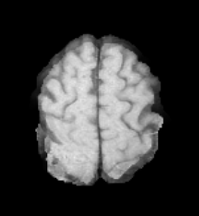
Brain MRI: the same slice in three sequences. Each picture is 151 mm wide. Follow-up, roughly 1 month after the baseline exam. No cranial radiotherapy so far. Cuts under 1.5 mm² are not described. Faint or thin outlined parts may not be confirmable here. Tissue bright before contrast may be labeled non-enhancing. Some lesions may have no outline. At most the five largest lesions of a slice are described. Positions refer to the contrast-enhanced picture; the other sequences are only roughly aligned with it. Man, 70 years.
Pre-contrast T1-weighted image.
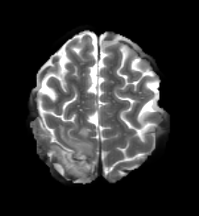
T2-weighted image.
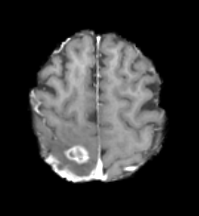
Post-contrast T1-weighted image.
{"cavity": "in the right frontoparietal region, 12 × 8 mm, edema 28 × 20 mm", "lesion 1": "enhancing tissue at the cavity margin in the right frontoparietal region, 21 mm long and up to 6 mm thick, within the edema around the cavity"}